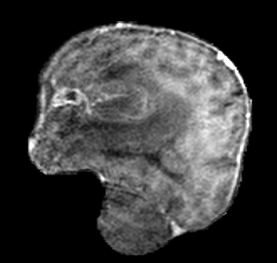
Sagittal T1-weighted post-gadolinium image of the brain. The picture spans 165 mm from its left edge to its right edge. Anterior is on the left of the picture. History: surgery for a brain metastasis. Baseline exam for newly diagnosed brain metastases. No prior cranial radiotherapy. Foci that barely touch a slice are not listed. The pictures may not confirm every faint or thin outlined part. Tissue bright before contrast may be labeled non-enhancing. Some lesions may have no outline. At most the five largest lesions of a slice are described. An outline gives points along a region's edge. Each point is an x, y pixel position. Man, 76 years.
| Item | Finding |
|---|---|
| Cavity | in the right cerebral hemisphere, 34 × 17 mm; outline 75,88 79,88 93,96 101,96 106,100 106,103 93,117 88,117 81,111 75,111 66,107 51,105 49,103 49,95 51,91 56,90 61,93 66,93 |